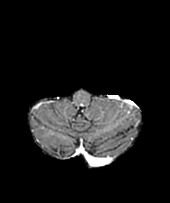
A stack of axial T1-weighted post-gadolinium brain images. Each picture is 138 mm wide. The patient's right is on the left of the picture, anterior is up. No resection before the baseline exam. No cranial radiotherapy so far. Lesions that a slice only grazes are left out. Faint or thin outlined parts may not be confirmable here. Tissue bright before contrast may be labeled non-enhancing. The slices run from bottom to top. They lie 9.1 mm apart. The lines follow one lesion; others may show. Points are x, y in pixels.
Slice 1: the lesion has no outline here.
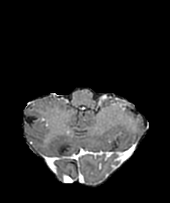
Slice 2: 23 mm from end to end in five parts, largest parts at (101, 153) and (99, 166) and (107, 154).
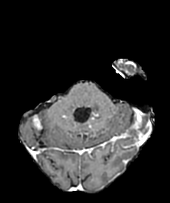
Slice 3: 95 mm from end to end in 13 parts, largest parts at (123, 136) and (128, 62) and (136, 126).
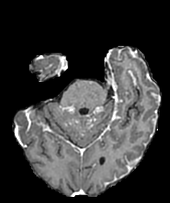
Slice 4: 113 mm from end to end in 16 parts, largest parts at (135, 161) and (157, 96) and (156, 116).
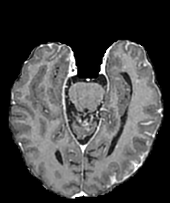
Slice 5: 120 mm from end to end in 13 parts, largest parts at (113, 178) and (134, 165) and (156, 86).
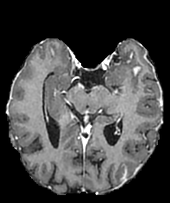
Slice 6: 120 mm from end to end in ten parts, largest parts at (125, 173) and (157, 82) and (159, 99).
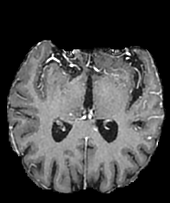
Slice 7: 67 mm from end to end in four parts, largest parts at (145, 101) and (160, 91) and (156, 74).
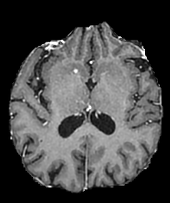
Slice 8: the lesion has no outline here.
- There is a thin, surface-based enhancing metastasis over the left cerebral hemisphere.
- It extends over 120 mm in the axial plane and 63 mm in height; volume 10 mL.